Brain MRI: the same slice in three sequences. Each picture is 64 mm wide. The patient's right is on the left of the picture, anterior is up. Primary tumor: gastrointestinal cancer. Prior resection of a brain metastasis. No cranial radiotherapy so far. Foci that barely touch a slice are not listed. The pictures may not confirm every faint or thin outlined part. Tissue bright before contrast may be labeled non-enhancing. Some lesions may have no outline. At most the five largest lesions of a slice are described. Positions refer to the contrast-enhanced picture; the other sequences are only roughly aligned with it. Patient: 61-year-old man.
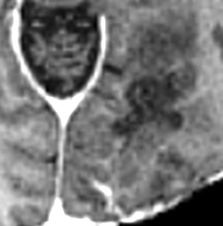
Contrast-enhanced T1-weighted image.
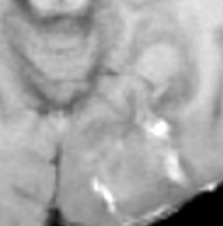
Unenhanced T1-weighted image.
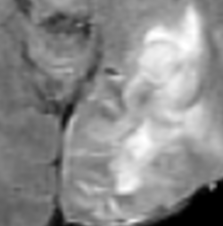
FLAIR image.
Postoperative cavity near the tentorium on the left, 35 × 21 mm. T2/FLAIR-bright signal of 49 × 33 mm, edema or treatment change, borders it.